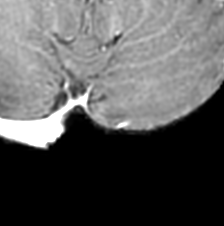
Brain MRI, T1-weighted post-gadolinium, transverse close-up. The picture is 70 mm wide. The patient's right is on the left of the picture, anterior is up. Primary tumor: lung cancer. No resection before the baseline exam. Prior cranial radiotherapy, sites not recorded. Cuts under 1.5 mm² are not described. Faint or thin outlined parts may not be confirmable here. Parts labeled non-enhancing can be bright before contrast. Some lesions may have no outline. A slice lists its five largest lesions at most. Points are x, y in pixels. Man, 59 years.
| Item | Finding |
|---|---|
| Lesion 1 | lesion in the cerebellum near the midline, 3 mm, faint; (68, 62) |